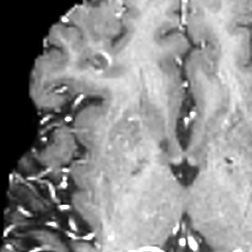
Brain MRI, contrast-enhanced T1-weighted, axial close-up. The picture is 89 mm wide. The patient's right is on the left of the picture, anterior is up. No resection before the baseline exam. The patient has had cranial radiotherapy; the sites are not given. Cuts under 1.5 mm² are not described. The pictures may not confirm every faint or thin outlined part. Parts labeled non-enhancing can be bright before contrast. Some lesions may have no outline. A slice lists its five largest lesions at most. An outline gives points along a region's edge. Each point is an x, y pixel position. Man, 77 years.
There is a centrally non-enhancing metastasis in the right frontal lobe, measuring 9 × 8 mm. It is ring-enhancing. In the picture: outline 95,51 106,51 110,55 110,66 104,69 101,75 95,73 91,64 94,59 92,53.